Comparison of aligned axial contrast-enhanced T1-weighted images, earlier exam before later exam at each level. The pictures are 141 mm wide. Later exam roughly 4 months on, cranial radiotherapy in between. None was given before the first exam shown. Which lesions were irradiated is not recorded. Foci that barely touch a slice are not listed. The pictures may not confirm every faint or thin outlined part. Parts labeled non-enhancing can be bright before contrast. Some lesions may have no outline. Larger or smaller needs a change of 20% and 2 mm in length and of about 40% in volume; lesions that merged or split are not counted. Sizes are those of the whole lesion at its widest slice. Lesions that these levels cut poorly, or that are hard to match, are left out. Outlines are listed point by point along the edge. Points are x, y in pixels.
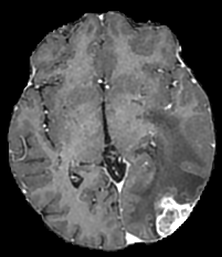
Level 1, earlier: lesion in the left parieto-occipital region, 44 mm, outline 168,187 176,188 177,199 182,203 190,203 191,206 196,198 200,198 196,203 196,206 193,208 187,220 173,234 154,242 159,238 159,235 155,228 154,203 157,195.
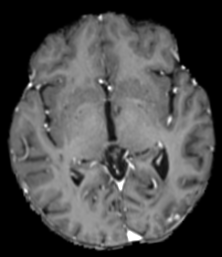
Level 1, later: the lesion in the left parieto-occipital region decreased from 44 to 23 mm (volume 12 to 0.59 mL), parts at outline 172,213 174,214 178,213 181,217 186,216 184,220 184,222 182,224 178,225 173,231 171,231 167,233 167,230 171,228 176,223 174,221 173,223 165,224 165,221 and outline 190,207 192,207 191,211 187,213 187,210 189,209.
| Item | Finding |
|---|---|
| Outlined metastases | 1 earlier, 1 later |
| Their volume | 12 to 0.59 mL |
| Changes | one smaller |